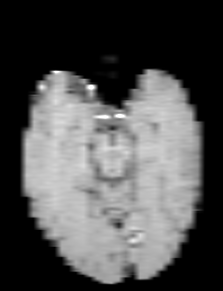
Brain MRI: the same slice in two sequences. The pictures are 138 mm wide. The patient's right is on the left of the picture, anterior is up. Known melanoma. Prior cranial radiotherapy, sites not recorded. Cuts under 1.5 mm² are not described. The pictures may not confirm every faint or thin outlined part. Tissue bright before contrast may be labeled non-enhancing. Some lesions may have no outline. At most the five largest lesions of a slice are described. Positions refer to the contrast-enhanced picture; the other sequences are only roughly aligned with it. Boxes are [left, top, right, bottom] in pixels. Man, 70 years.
Unenhanced T1-weighted image.
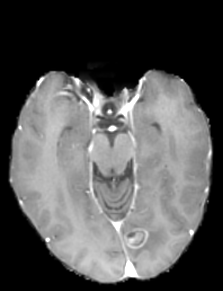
Contrast-enhanced T1-weighted image.
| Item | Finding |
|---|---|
| Lesion 1 | lesion near the tentorium on the left, 16 × 13 mm; box [126, 228, 149, 249] |